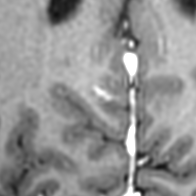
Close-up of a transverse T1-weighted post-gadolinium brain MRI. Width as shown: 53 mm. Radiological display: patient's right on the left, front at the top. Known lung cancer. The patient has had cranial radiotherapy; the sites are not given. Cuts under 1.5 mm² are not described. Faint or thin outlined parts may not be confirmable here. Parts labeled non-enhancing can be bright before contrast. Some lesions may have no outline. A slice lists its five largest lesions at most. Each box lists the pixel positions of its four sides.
- There is an enhancing lesion in the right cerebral hemisphere, measuring 6 × 3 mm. In the picture: box left=93, top=86, right=112, bottom=101.